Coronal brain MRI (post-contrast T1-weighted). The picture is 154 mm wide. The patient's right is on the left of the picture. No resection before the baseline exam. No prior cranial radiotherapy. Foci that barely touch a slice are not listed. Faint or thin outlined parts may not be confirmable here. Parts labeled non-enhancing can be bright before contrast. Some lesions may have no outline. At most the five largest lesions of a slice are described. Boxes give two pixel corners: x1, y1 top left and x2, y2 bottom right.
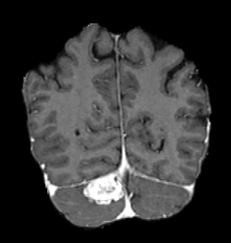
An enhancing lesion, 28 × 22 mm, lies in the medial cerebellum, mostly on the right. In the picture: box x1=83 y1=173 x2=125 y2=204.